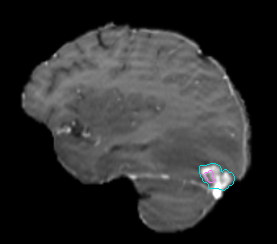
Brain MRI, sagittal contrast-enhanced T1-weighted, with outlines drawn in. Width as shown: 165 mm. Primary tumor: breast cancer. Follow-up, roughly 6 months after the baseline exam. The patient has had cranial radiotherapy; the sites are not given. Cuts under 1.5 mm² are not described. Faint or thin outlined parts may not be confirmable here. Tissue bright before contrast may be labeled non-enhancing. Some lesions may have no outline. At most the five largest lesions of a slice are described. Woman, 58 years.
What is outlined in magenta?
The non-enhancing core, 8 × 6 mm.
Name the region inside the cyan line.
There is an enhancing lesion near the tentorium on the left, measuring 22 × 14 mm. It has a non-enhancing center.